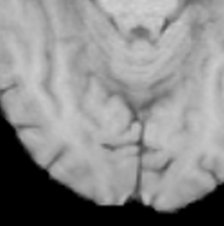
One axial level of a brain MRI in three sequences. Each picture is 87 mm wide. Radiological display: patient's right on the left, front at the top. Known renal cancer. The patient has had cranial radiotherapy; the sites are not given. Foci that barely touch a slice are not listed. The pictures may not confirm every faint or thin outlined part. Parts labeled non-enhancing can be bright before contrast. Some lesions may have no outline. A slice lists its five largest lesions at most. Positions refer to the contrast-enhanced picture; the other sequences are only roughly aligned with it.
Pre-contrast T1-weighted image.
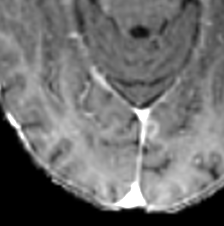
Post-contrast T1-weighted image.
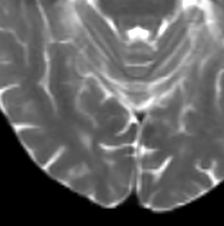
T2-weighted image.
- Near the midline there is a metastasis, 8 × 8 mm. It has a non-enhancing center.